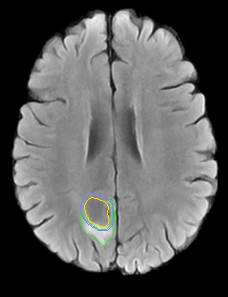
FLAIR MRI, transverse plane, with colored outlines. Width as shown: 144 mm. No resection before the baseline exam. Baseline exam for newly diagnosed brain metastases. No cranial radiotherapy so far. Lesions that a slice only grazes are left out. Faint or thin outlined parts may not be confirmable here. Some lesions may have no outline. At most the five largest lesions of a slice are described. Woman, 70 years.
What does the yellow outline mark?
The non-enhancing core, 20 × 15 mm.
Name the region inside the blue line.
A lesion in the right parietal lobe measures 25 × 20 mm.
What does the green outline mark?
Edema, covering 1.6 cm² of this slice.